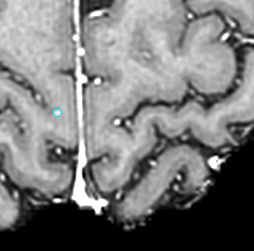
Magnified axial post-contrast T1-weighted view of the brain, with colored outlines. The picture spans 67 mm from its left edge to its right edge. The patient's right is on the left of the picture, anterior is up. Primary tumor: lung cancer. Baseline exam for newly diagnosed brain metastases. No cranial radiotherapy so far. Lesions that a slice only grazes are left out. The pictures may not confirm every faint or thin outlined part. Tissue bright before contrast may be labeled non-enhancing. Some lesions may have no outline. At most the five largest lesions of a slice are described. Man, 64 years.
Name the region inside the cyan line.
Near the midline there is an enhancing lesion, 2 mm.